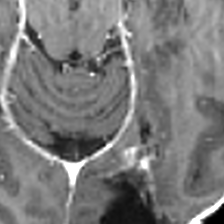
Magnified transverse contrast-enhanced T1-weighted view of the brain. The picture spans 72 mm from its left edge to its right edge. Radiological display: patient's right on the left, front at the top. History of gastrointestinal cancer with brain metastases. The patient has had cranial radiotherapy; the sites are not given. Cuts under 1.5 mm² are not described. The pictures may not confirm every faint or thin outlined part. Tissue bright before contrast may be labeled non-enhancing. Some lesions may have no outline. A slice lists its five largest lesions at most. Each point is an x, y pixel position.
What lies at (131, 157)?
Enhancement along the surgical cavity near the tentorium on the left measures 13 × 8 mm.
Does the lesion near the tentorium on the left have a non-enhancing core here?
No non-enhancing core is outlined in it.
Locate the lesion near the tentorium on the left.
(131, 157).